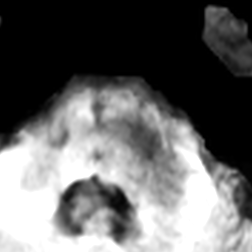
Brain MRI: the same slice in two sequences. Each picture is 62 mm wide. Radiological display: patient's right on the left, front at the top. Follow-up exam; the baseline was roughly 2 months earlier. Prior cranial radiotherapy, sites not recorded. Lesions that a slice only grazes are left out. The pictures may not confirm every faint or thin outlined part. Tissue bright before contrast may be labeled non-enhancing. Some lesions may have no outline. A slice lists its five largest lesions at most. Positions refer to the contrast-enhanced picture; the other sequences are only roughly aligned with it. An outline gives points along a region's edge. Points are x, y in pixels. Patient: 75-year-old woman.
Pre-contrast T1-weighted image.
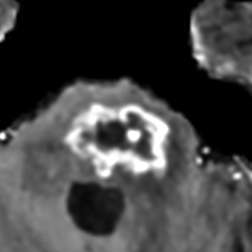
Contrast-enhanced T1-weighted image.
- There is an enhancing mass in the brainstem, measuring 27 × 20 mm. It is ring-enhancing. In the picture: outline (88, 105) (141, 105) (161, 116) (171, 127) (167, 173) (158, 179) (116, 168) (100, 180) (90, 162) (62, 144) (71, 119).